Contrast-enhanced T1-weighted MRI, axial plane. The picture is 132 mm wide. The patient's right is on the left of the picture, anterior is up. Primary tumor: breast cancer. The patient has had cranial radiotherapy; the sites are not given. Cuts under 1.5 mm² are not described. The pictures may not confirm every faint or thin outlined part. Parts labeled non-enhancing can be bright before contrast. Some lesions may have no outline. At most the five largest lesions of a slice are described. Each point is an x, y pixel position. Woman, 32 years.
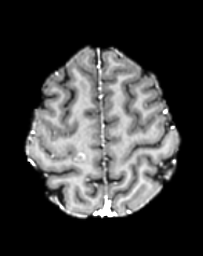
- In the right parietal lobe there is a poorly enhancing lesion, 2 mm. Position: (69, 208).
- In the right frontoparietal region there is a faint lesion, 9 × 8 mm. Position: (80, 157).